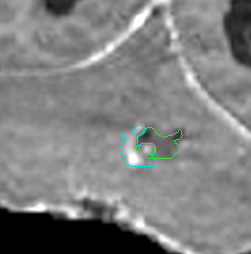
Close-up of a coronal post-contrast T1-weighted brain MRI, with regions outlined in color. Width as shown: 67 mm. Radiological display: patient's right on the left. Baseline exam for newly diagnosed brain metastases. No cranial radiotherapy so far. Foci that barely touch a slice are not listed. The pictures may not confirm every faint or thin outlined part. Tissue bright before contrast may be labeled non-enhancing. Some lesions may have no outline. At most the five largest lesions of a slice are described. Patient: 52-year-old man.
Cyan: tumor; green: surgical cavity.
- A resection cavity of 13 × 10 mm lies in the left cerebellar hemisphere.
- Enhancement along the surgical cavity, 12 × 10 mm, lies in the left medial cerebellum.